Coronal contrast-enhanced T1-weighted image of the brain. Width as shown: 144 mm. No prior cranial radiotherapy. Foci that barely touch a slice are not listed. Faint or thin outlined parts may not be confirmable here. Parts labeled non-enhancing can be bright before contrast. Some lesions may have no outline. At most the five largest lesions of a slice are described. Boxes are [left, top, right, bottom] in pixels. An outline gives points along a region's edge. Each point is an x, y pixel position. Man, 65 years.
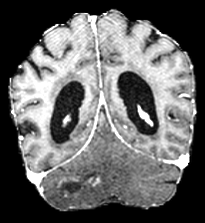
- There is a surgical cavity in the right cerebellar hemisphere, 28 × 19 mm on this slice. Position: outline 58,172 73,172 78,177 84,177 87,174 94,174 95,180 93,181 94,179 91,177 86,177 86,191 82,195 69,197 65,194 61,195 60,189 56,186 58,178 60,177.
- Enhancement along the surgical cavity, 32 × 10 mm in three parts, lies in the right cerebellar hemisphere. Location in the picture: parts at outline 57,187 60,188 60,193 57,193 and outline 64,194 68,195 70,198 64,198 and outline 99,176 101,178 101,183 99,183 93,187 89,183 88,185 88,189 86,189 87,187 85,184 87,183 85,182 90,177 93,177 94,179 95,177.
- Enhancement along the surgical cavity, 4 mm, lies in the right cerebellar hemisphere. It barely stands out from the surrounding brain here. Position: box [74, 193, 79, 195].
- Enhancing tissue at the cavity margin, 2 mm, lies in the right cerebellar hemisphere. It barely stands out from the surrounding brain here. Position: box [77, 175, 80, 177].